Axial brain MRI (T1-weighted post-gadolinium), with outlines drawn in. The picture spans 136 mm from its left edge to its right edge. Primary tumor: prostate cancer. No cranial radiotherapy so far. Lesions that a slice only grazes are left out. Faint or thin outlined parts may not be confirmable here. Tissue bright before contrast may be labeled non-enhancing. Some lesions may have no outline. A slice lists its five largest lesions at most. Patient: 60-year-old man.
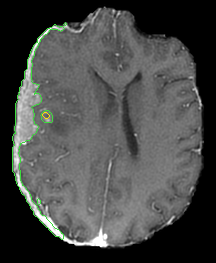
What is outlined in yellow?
The part labeled non-enhancing, 4 mm.
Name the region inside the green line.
A sheet-like enhancing lesion, 136 mm from end to end in three parts, lies over the right frontoparietal region. It has a part labeled non-enhancing.